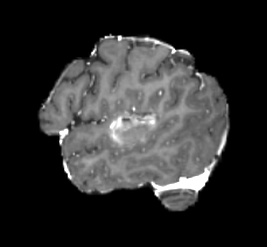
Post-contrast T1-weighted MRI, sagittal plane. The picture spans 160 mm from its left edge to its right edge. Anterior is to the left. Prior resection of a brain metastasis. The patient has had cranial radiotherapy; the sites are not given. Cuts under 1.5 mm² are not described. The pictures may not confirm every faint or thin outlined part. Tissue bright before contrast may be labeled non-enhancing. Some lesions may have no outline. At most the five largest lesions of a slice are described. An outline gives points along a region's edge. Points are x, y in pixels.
There is a surgical cavity in the right temporoparietal region, 30 × 20 mm on this slice. Position: outline 125,113 156,117 156,126 146,134 145,141 120,146 110,138 111,121.